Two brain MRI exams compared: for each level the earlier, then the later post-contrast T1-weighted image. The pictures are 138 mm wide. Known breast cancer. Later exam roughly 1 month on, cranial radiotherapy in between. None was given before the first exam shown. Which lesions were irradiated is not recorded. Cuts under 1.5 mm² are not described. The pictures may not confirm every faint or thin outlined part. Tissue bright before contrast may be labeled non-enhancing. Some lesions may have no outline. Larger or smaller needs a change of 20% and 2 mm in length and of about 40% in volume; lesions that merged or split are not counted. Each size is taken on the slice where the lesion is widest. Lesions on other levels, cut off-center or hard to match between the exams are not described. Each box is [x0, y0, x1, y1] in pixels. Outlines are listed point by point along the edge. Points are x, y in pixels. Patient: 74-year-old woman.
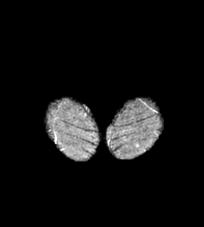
Level 1, earlier: lesion in the left cerebellar hemisphere, 3 mm, box [135, 143, 139, 147].
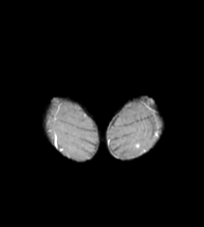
Level 1, later: the lesion in the left cerebellar hemisphere measures 5 mm, previously 3 mm (volume 0.01 to 0.03 mL), box [135, 143, 140, 148].
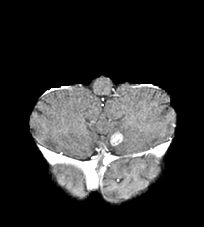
Level 2, earlier: lesion in the left cerebellar hemisphere, 11 mm, outline 116,131 120,131 123,134 124,140 120,145 112,146 110,144 110,136.
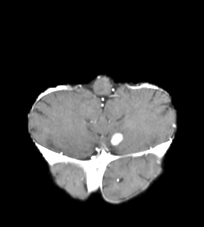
Level 2, later: the lesion in the left cerebellar hemisphere is about the same size (11 and 11 mm), outline 120,132 124,135 122,142 119,146 112,146 110,144 110,139 112,137 112,135.
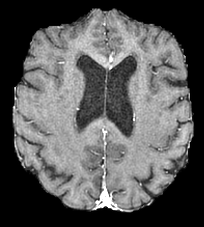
Level 3, earlier: lesion in the left parietal lobe, 4 mm, box [164, 162, 169, 164].
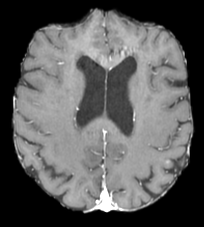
Level 3, later: the lesion in the left parietal lobe measures 4 mm against 4 mm before (volume 0.009 to 0.03 mL), box [165, 159, 170, 164].
{"changes": "one stable"}